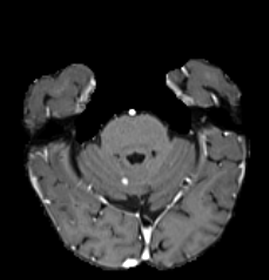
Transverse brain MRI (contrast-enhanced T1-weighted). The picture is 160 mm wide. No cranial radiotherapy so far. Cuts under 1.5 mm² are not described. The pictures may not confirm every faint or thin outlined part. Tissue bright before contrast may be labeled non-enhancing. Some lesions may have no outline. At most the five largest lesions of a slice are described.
There is an enhancing lesion in the right medial cerebellum, measuring 7 × 5 mm.